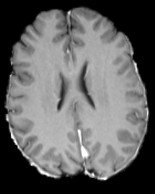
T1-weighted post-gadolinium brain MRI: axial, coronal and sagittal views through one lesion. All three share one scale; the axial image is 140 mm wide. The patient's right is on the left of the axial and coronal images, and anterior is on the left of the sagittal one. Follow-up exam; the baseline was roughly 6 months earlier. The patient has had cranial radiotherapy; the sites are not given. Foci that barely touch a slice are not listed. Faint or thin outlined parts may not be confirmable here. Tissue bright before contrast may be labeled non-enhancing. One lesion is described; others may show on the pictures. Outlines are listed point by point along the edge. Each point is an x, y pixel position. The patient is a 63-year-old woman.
Axial: 131 mm from end to end in two parts, faint, parts at (108, 175) and outline 125,36 129,38 129,41 132,43 132,50 134,52 132,56 132,58 130,57 129,43 126,41.
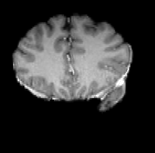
Coronal: 45 mm long and up to 7 mm thick, outline 129,46 132,46 132,64 130,65 129,73 125,79 126,81 126,92 125,95 122,95 122,87 119,86 119,84 117,83 117,81 122,75 122,72 126,72 127,71 127,67 129,65 129,60 130,59 130,56 129,55 130,50.
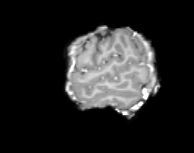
Sagittal: 88 mm from end to end in two parts, parts at (73, 47) and outline 137,33 139,35 142,35 148,43 150,43 151,51 153,52 153,68 155,69 155,72 148,72 148,68 146,64 146,60 148,59 145,58 145,53 148,52 143,50 142,41 138,40.
Findings: There is a sheet-like enhancing lesion over the left cerebral hemisphere. It extends over 131 mm in the axial plane and 66 mm in height; volume 12 mL.